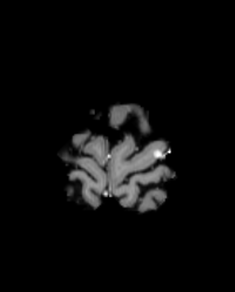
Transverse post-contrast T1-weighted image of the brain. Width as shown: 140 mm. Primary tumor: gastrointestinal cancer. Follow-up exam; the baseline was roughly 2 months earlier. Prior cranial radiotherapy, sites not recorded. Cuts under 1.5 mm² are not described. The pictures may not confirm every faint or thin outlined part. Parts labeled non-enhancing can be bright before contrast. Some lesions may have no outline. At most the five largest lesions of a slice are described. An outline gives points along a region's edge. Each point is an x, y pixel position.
An enhancing lesion in the left frontoparietal region measures 6 × 5 mm. Position: outline (156, 149) (162, 151) (162, 156) (158, 159) (154, 158) (154, 151).